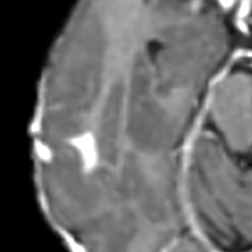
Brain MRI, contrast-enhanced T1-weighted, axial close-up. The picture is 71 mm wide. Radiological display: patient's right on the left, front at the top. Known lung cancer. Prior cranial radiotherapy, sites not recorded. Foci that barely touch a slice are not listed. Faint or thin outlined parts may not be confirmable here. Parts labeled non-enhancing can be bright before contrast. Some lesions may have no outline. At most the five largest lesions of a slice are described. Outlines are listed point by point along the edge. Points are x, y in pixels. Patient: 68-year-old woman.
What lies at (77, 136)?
Enhancing tissue at the cavity margin in the right temporal lobe measures 7 × 2 mm.
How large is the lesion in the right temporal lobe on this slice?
About 7 × 2 mm.